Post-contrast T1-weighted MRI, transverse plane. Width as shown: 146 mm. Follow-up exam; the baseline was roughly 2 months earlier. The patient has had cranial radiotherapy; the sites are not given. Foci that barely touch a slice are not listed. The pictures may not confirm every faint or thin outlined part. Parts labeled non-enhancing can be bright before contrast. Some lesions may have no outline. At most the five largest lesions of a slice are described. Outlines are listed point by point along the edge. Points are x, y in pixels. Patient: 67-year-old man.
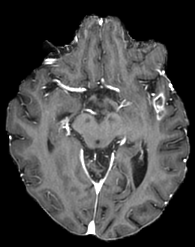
There is enhancing tissue at the cavity margin in the left temporo-insular region, measuring 21 × 14 mm. It is partly non-enhancing. In the picture: outline (158, 93) (164, 93) (166, 98) (165, 107) (167, 109) (167, 114) (162, 120) (156, 120) (155, 110) (152, 106) (152, 99).